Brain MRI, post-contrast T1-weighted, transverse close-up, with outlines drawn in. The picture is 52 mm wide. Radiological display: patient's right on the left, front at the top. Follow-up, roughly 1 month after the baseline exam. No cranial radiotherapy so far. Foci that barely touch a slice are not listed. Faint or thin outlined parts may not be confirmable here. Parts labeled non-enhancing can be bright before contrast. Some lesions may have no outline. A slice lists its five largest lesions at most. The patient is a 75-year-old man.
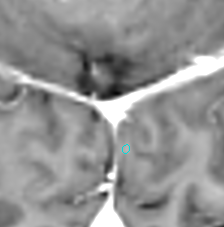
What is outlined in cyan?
Near the midline there is a lesion, 2 mm. It is faint on this slice.